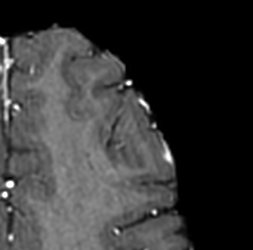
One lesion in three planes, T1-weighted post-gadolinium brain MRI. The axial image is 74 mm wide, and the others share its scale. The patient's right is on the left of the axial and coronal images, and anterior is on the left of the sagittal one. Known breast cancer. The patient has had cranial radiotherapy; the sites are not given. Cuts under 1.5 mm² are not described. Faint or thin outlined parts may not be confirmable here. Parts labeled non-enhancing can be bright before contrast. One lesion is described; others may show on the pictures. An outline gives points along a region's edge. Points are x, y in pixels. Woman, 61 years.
Axial: 8 × 3 mm, outline (162, 141) (166, 141) (168, 145) (171, 155) (175, 161) (174, 166) (163, 160).
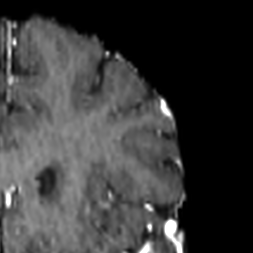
Coronal: 9 × 3 mm, outline (158, 94) (165, 101) (168, 102) (168, 110) (175, 116) (175, 120) (168, 120) (168, 118) (161, 113) (156, 97).
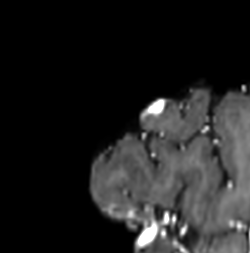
Sagittal: 10 × 5 mm, outline (160, 99) (167, 100) (167, 108) (163, 113) (160, 116) (149, 116) (145, 121) (141, 121) (139, 118) (140, 114) (148, 108) (152, 102).
There is a metastasis in the left frontal lobe. It measures 8 × 3 mm in the axial plane and 8 mm in total height, with a volume of 0.08 mL.